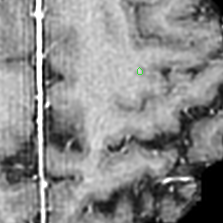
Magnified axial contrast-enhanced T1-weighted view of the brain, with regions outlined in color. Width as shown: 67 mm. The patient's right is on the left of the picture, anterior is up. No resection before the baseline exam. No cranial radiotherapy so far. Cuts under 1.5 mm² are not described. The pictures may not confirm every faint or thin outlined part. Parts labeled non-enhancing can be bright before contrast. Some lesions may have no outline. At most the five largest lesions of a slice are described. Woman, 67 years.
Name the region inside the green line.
A faint lesion, 2 mm, lies in the left frontoparietal region.